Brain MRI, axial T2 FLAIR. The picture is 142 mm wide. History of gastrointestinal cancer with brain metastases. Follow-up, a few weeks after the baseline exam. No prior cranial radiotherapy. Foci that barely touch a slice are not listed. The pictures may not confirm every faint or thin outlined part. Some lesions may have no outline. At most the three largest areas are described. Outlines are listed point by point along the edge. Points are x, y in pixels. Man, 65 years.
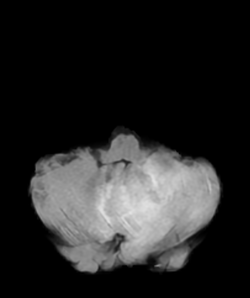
- Edema of 66 × 42 mm surrounds a 7 × 6 mm lesion in the left posterior fossa. Extent of the bright signal: outline 147,159 166,170 178,164 194,170 185,195 166,215 169,227 143,246 131,245 121,231 102,241 96,233 97,192 107,184 143,178 141,167, leaving out outline 157,195 161,197 161,203 159,206 155,206 152,204 151,199.